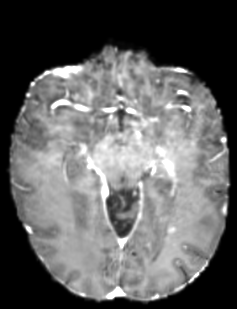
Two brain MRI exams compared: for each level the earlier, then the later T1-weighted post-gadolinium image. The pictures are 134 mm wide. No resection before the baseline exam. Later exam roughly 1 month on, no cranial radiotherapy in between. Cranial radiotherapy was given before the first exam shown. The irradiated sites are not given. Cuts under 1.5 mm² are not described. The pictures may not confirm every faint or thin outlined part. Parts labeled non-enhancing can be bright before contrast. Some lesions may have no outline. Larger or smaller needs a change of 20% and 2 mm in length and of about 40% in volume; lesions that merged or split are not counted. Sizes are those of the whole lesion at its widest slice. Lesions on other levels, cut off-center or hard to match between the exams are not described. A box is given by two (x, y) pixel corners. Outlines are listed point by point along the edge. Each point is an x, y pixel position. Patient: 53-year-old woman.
Level 1, earlier: lesion in the left cerebral hemisphere, 7 mm, outline (169, 226) (176, 226) (177, 230) (173, 234) (168, 234) (167, 227).
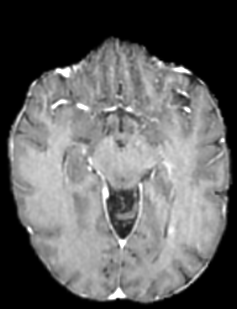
Level 1, later: the lesion in the left cerebral hemisphere measures 5 mm against 7 mm before (volume 0.06 to 0.03 mL), box (169, 226)-(174, 234); the lesion in the right occipital lobe was not there before and measures 4 mm, box (50, 259)-(57, 264).
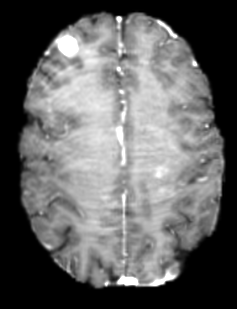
Level 2, earlier: lesion over the left parieto-occipital region, 21 mm, outline (167, 274) (176, 275) (177, 278) (171, 281) (167, 281) (165, 284) (160, 284) (157, 287) (152, 286) (154, 280) (160, 279); lesion in the right frontal lobe, 14 mm, outline (65, 32) (69, 32) (69, 34) (78, 41) (78, 51) (75, 52) (73, 56) (68, 57) (61, 53) (55, 45) (56, 39) (62, 36); lesion in the left frontoparietal region, 9 mm, outline (159, 165) (164, 165) (167, 169) (169, 169) (169, 172) (166, 172) (164, 177) (162, 178) (157, 178) (154, 176).
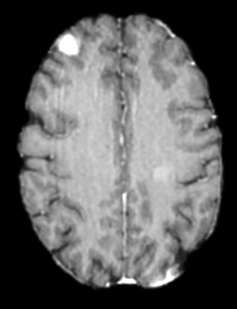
Level 2, later: the lesion over the left parieto-occipital region measures 19 mm against 21 mm before (volume 0.91 to 0.81 mL), outline (169, 267) (173, 267) (173, 273) (177, 275) (176, 278) (172, 279) (170, 282) (168, 282) (164, 285) (157, 287) (150, 287) (149, 286) (150, 283) (158, 282) (162, 278) (164, 278) (165, 277) (165, 271); the lesion in the right frontal lobe measures 14 mm against 14 mm before (volume 0.78 to 1.0 mL), outline (66, 33) (70, 33) (79, 40) (79, 53) (76, 57) (67, 57) (63, 53) (58, 52) (58, 40); the lesion in the left frontoparietal region has grown from 9 to 13 mm (volume 0.13 to 0.39 mL), outline (159, 164) (165, 164) (171, 168) (169, 172) (169, 177) (166, 180) (163, 180) (160, 183) (155, 183) (153, 180) (153, 171).
Among the lesions described: one larger and one new.